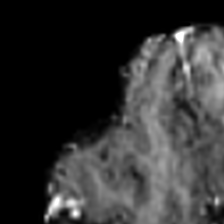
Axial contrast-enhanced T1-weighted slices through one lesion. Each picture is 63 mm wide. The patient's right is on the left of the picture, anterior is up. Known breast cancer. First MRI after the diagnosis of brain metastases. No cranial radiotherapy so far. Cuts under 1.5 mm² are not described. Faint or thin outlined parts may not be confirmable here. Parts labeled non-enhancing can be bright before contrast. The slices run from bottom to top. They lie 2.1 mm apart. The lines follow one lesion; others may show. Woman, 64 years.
Slice 1: the lesion has no outline here.
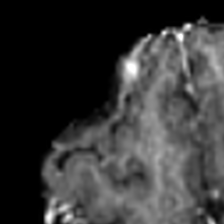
Slice 2: 15 × 6 mm.
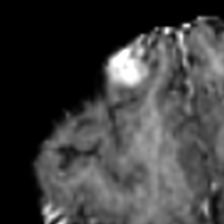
Slice 3: 16 × 12 mm.
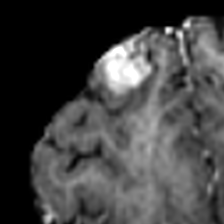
Slice 4: 19 × 15 mm.
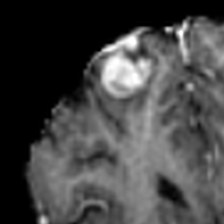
Slice 5: 22 × 16 mm.
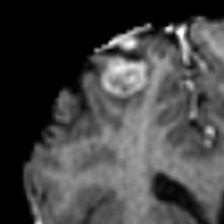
Slice 6: 23 × 16 mm in two parts.
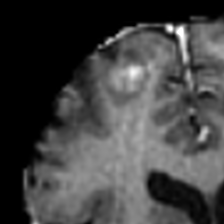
Slice 7: 20 × 14 mm in two parts.
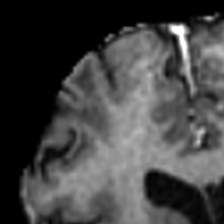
Slice 8: the lesion has no outline here.
There is an enhancing lesion in the right frontal lobe. It measures 23 × 16 mm in the axial plane and 13 mm in total height, with a volume of 1.6 mL.